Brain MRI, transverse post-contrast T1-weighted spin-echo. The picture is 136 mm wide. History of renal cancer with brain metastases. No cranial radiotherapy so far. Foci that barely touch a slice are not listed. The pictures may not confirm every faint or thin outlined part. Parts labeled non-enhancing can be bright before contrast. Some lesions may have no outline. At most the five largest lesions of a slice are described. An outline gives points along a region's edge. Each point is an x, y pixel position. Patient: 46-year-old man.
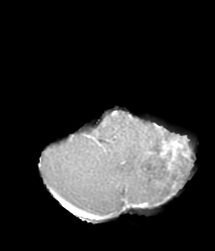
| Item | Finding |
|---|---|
| Cavity | in the left cerebellar hemisphere, 28 × 23 mm; parts at outline 165,136 171,136 178,141 179,151 184,153 182,172 173,179 162,161 160,164 152,164 147,158 157,150 159,138 and outline 157,177 162,179 165,184 162,186 153,186 153,178 |
| Lesion 1 | enhancement along the surgical cavity in the left cerebellar hemisphere, 12 × 6 mm in two parts, faint; parts at outline 162,135 169,135 165,137 162,137 and outline 172,132 176,134 179,143 171,137 |